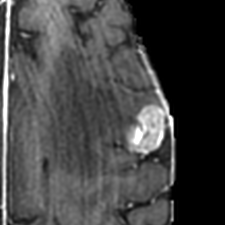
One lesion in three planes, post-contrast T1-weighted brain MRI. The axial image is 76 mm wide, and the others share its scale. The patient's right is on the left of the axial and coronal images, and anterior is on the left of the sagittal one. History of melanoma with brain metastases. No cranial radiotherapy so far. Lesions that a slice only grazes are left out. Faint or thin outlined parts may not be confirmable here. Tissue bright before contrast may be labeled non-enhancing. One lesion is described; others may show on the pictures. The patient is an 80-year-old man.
Axial: 46 mm long and up to 11 mm thick.
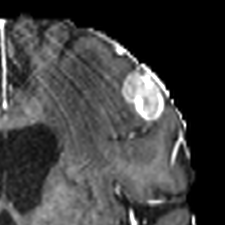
Coronal: 47 mm from end to end in four parts.
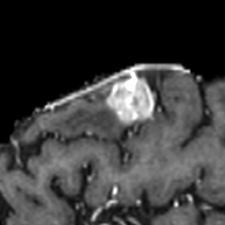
Sagittal: 49 mm long and up to 15 mm thick.
- The images show a thin, surface-based enhancing metastasis over the left frontal region.
- It extends over 46 mm in the axial plane and 36 mm in height; volume 3.5 mL.